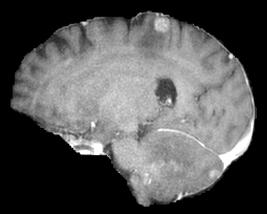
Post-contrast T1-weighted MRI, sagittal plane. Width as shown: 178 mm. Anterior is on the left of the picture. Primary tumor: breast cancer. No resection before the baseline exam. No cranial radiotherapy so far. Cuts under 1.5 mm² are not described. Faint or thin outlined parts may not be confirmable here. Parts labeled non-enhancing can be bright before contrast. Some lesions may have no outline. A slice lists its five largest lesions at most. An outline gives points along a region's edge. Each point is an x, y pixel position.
Findings: Two lesions are outlined on this slice. A metastasis, 12 × 11 mm, lies in the right frontoparietal region. Location in the picture: outline 162,17 169,19 170,29 166,33 157,33 154,29 154,21. There is a metastasis in the right cerebellar hemisphere, measuring 8 × 6 mm. Location in the picture: outline 214,169 218,170 220,175 214,178 210,178 209,171.
Impression: Multiple brain metastases.